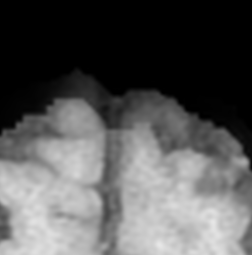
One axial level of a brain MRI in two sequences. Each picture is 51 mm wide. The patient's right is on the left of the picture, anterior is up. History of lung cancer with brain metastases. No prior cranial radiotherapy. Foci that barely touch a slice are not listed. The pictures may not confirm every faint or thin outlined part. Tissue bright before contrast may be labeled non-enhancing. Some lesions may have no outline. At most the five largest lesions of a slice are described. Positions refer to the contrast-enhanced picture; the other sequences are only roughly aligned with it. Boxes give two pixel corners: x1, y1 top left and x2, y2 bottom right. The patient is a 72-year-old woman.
Pre-contrast T1-weighted image.
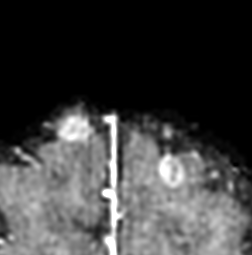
Contrast-enhanced T1-weighted image.
Findings: There is an enhancing metastasis in the right frontal lobe, measuring 7 × 7 mm. Location in the picture: box x1=57 y1=116 x2=92 y2=147. An enhancing lesion in the left frontal lobe measures 8 × 6 mm. In the picture: box x1=157 y1=153 x2=185 y2=188.
Impression: Multiple brain metastases.